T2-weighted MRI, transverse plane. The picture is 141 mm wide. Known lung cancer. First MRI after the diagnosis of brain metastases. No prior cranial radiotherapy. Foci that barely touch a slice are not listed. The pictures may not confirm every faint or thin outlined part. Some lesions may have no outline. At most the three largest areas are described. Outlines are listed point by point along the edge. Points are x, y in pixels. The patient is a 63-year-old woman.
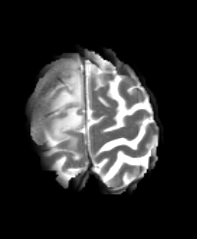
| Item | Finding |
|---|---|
| Edema 1 | 70 × 31 mm; outline (73, 54) (82, 58) (85, 85) (85, 123) (76, 152) (64, 151) (65, 145) (54, 141) (42, 122) (46, 98) (56, 91) (59, 70) |
| Edema 2 | 4 mm; outline (50, 76) (53, 76) (54, 77) (54, 79) (52, 81) (50, 81) (50, 80) (49, 78) (50, 77) |